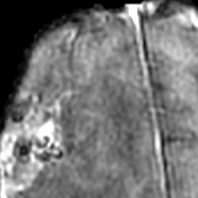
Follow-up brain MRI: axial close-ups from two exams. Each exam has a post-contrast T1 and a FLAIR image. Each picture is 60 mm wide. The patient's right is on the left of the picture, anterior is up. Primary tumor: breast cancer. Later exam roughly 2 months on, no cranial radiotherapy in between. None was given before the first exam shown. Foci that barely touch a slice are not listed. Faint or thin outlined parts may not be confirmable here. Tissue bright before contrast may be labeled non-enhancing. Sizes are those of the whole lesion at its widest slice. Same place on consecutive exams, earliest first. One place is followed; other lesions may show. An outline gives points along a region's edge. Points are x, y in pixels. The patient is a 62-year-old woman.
First exam: 13 × 5 mm, 0.19 mL, parts at outline (49, 118) (54, 118) (57, 123) (55, 131) (47, 136) (37, 136) (37, 129) and outline (54, 99) (59, 99) (61, 101) (62, 112) (56, 111) (52, 108) (55, 103).
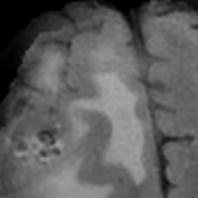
First exam, FLAIR: edema 61 × 46 mm at this level.
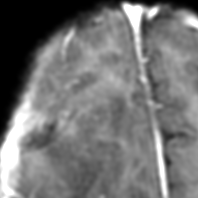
Second exam: 9 × 6 mm, 0.18 mL in two parts, faint, outline (61, 109) (68, 111) (69, 121) (74, 120) (73, 136) (60, 136) (61, 131) (56, 129).
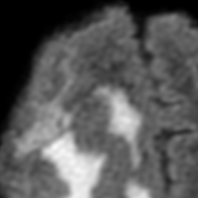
Second exam, FLAIR: edema 23 × 20 mm at this level.
Enhancement along the surgical cavity in the right frontal lobe is followed. On the second exam, it has a volume of 0.18 mL, previously 0.19 mL.